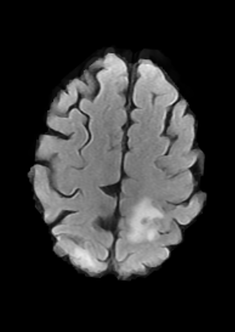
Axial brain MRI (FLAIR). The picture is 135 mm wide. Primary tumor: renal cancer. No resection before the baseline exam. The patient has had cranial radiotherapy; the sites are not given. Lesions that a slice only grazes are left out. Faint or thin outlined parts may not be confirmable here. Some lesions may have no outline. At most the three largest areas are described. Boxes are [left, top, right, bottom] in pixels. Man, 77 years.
Findings: A lesion of 9 × 8 mm in the left frontoparietal region has surrounding bright signal, in keeping with edema, over 27 × 20 mm. Extent of the bright signal: box [127, 198, 164, 243]. Bright signal of 16 × 10 mm, edema or treatment change, lies around an 8 × 8 mm lesion in the right parietal lobe. Extent of the bright signal: box [73, 246, 96, 268].
Impression: Perilesional edema or treatment change.